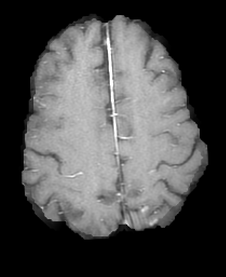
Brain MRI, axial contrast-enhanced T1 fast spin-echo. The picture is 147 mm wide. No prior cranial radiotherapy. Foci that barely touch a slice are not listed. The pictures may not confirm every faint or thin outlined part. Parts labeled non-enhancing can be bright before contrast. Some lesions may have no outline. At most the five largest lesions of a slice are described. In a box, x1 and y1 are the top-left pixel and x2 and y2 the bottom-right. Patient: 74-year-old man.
{"lesions on this slice": 2, "lesion 1": "metastasis in the left parietal lobe, 7 × 5 mm; box x1=140 y1=205 x2=149 y2=214", "lesion 2": "metastasis in the left parietal lobe, 8 × 5 mm; box x1=148 y1=217 x2=158 y2=226"}